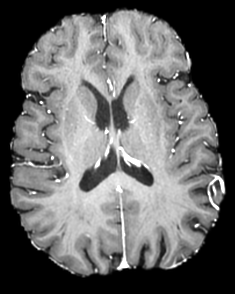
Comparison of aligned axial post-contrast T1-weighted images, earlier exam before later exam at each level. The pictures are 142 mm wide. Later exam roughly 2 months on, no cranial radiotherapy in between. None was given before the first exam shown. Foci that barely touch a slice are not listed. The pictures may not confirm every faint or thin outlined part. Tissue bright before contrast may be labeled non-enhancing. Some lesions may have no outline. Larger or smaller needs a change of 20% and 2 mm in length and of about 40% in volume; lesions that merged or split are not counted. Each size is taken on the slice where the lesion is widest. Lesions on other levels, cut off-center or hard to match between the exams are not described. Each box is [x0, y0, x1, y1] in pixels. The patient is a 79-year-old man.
Level 1, earlier: lesion in the right parietal lobe, 4 mm, faint, box [84, 233, 89, 238].
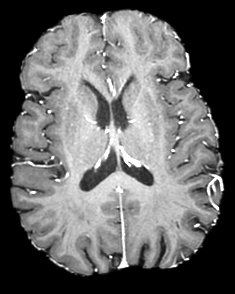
Level 1, later: the lesion in the right parietal lobe measures 3 mm, previously 4 mm (volume 0.01 to 0.01 mL), box [85, 233, 89, 237].
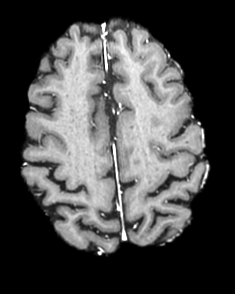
Level 2, earlier: lesion in the right parietal lobe, 2 mm, box [51, 200, 54, 202].
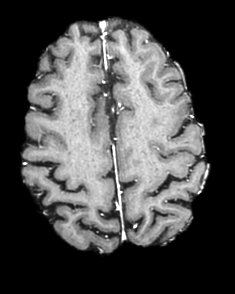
Level 2, later: the lesion in the right parietal lobe is not outlined any more (2 mm before).
- Outlined metastases on the whole exam: two earlier, one now.
- Their volume is 0.01 mL, previously 0.02 mL.
- Among the lesions described: one no longer outlined.